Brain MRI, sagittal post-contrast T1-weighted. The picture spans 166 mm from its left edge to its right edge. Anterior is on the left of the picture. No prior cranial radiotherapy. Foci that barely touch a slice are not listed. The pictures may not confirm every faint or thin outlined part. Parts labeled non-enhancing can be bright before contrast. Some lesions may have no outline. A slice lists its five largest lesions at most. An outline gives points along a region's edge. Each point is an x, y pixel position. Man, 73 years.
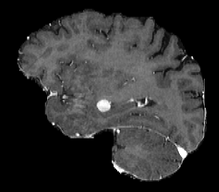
There is a metastasis in the left cerebral hemisphere, measuring 12 × 11 mm. Position: outline (102, 99) (106, 99) (111, 102) (110, 111) (102, 113) (96, 108) (97, 102).